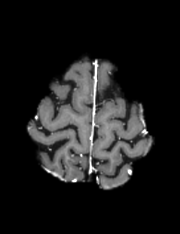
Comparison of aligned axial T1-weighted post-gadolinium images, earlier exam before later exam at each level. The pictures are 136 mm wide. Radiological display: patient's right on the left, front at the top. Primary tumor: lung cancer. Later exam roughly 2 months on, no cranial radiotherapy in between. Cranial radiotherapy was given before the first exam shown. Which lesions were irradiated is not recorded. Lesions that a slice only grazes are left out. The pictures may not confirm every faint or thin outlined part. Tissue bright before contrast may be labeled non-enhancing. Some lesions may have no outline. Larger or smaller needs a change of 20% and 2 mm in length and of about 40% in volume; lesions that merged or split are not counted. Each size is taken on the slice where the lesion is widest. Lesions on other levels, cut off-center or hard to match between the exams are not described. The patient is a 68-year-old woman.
Level 1, earlier: lesion over the right parietal region, 23 mm.
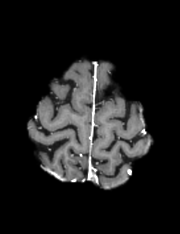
Level 1, later: the lesion over the right parietal region measures 22 mm against 23 mm before (volume 0.15 to 0.23 mL).
- Outlined metastases on the whole exam: one earlier, one now.
- Their total volume went from 0.15 to 0.23 mL.